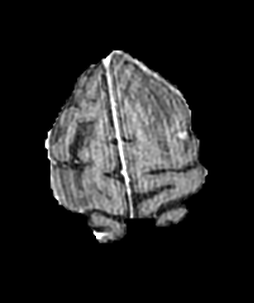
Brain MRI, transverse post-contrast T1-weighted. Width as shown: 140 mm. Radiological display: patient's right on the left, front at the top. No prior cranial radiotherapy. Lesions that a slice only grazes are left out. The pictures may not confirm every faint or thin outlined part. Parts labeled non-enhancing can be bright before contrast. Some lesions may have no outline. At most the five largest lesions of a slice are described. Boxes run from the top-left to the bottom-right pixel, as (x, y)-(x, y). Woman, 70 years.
In the left frontal lobe there is an enhancing metastasis, 5 × 4 mm. Location in the picture: box (178, 132)-(186, 139).